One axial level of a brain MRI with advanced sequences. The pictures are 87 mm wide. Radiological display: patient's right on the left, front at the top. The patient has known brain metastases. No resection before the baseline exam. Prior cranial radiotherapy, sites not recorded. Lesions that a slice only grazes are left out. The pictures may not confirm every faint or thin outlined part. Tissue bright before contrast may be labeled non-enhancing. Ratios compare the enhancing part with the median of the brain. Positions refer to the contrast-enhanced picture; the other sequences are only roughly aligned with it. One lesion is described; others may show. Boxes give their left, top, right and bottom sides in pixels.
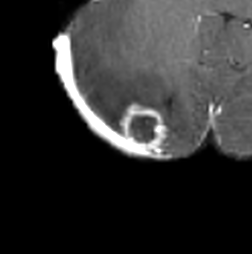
T1-weighted post-gadolinium image.
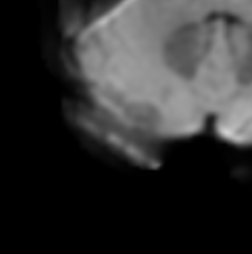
Diffusion-weighted image.
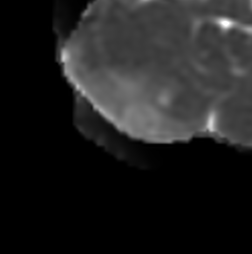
ADC map.
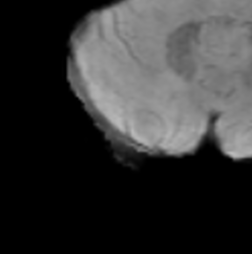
Susceptibility-weighted image.
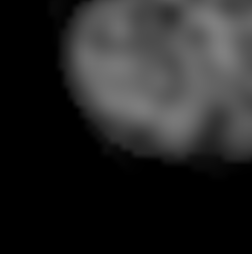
ASL perfusion image.
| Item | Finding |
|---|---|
| Lesion | enhancing mass in the right cerebellar hemisphere, 20 × 16 mm, rim-enhancing; box left=119, top=103, right=168, bottom=152 |
| ADC | ratio 1.3 |
| Perfusion | ratio 1.1 |